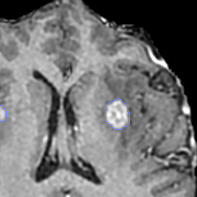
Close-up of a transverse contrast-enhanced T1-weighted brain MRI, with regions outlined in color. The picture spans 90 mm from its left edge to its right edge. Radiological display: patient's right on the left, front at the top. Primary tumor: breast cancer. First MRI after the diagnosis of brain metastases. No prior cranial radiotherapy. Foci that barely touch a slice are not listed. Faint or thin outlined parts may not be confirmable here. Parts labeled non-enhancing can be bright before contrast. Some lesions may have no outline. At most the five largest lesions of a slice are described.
Blue: tumor.
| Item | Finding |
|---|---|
| Lesion 1 | enhancing metastasis in the right fronto-insular region, 7 × 3 mm in the part shown |
| Lesion 2 | enhancing lesion in the left subinsular region, 14 × 12 mm |